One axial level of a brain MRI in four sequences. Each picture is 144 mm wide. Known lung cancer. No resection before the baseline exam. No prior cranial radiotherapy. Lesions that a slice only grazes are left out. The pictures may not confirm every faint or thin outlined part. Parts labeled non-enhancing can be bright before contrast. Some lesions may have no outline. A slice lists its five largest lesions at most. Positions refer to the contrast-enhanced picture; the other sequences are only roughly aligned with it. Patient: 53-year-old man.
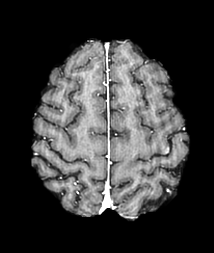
T1-weighted post-gadolinium image.
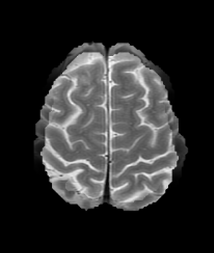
T2-weighted image.
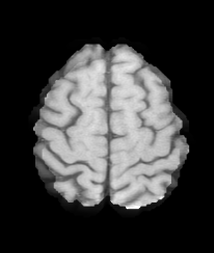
Pre-contrast T1-weighted image.
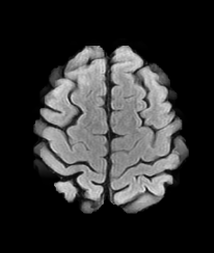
T2 FLAIR image.
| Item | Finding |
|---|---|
| Lesion 1 | enhancing lesion in the left frontoparietal region, 6 × 4 mm |